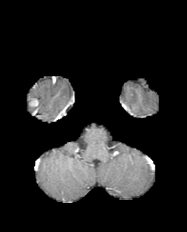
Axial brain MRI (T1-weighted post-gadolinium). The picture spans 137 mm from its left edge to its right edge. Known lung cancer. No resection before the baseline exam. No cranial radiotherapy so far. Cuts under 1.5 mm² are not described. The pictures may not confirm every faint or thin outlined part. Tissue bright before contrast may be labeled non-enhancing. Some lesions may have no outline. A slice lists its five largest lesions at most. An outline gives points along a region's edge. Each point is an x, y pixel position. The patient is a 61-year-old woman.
A metastasis in the right temporal lobe measures 8 × 7 mm. In the picture: outline (32, 97) (40, 101) (36, 109) (28, 106).